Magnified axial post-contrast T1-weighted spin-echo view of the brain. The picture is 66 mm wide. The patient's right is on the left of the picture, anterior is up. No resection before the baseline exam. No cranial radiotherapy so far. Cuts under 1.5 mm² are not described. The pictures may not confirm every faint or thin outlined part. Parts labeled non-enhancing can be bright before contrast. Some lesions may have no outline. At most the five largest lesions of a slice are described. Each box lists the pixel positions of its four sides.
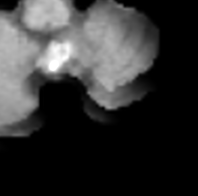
In the cerebellum near the midline there is a metastatic lesion, 16 × 14 mm. It has a non-enhancing center. Position: box left=41, top=37, right=84, bottom=77.